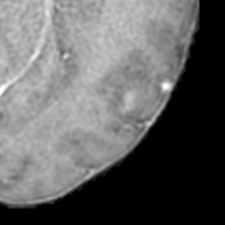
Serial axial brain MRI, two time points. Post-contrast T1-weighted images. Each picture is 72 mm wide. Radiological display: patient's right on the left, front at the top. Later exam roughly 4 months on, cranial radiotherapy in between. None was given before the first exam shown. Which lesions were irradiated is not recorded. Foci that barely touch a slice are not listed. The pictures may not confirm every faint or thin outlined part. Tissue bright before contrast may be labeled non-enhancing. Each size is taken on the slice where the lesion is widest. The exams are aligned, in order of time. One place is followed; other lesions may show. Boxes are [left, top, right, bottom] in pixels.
First exam: 6 × 4 mm, 0.06 mL, box [125, 92, 136, 109].
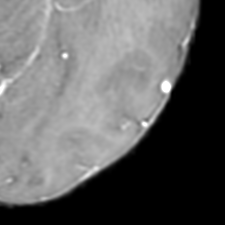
Second exam: no lesion outlined at this place.
- Target: a lesion in the left temporo-occipital region.
- On the second exam, it is not outlined any more (6 mm before).